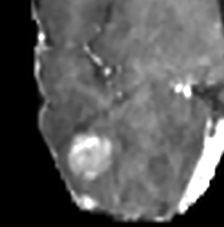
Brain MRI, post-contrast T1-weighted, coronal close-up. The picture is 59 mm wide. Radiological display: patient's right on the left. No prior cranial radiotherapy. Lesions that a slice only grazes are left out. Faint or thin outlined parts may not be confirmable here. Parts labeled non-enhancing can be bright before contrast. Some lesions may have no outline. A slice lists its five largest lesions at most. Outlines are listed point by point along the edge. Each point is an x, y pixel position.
In the right temporal lobe there is an enhancing lesion, 14 × 12 mm. In the picture: outline 87,129 109,137 114,145 111,171 91,183 72,175 66,161 71,139.